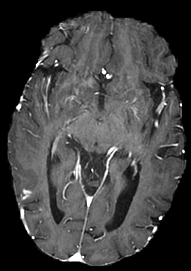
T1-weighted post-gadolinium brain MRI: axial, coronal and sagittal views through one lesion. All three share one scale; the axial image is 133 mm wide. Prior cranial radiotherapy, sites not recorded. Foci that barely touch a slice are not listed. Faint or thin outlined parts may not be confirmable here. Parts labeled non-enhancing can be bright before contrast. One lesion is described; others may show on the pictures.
Axial: 10 × 7 mm.
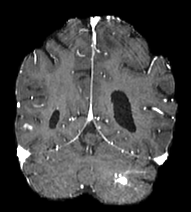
Coronal: 9 × 5 mm.
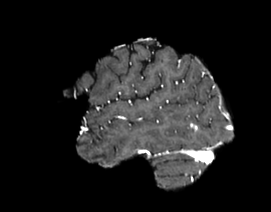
Sagittal: 8 × 6 mm.
- There is a metastasis in the right temporo-occipital region.
- Overall size: 10 × 7 mm axially, 8 mm craniocaudally; volume 0.17 mL.